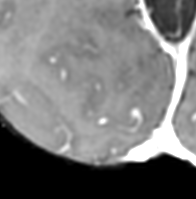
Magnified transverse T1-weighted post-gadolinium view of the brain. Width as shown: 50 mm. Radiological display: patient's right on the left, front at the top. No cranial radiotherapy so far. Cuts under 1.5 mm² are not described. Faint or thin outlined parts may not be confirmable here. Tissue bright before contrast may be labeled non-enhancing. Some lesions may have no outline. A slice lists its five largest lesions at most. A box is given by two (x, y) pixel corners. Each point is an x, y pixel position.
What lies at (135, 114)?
There is an enhancing lesion near the tentorium on the right, measuring 4 mm.
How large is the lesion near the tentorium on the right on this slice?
About 4 mm.